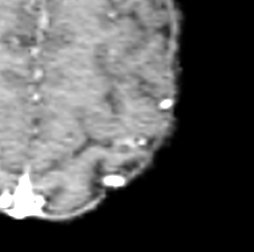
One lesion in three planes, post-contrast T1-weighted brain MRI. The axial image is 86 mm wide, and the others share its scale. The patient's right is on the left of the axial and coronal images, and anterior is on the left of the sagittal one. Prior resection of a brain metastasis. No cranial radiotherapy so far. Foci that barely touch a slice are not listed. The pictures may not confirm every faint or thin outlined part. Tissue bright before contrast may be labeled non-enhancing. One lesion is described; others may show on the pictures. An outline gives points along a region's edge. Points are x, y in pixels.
Axial: 9 × 8 mm, outline 117,138 129,138 135,142 131,151 134,157 126,160 114,157 114,139.
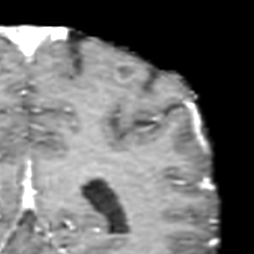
Coronal: 9 × 8 mm, faint, outline 118,61 132,62 133,73 138,75 125,83 114,80 114,66.
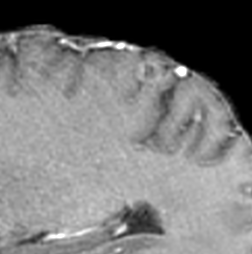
Sagittal: 9 × 8 mm, faint, outline 147,60 159,64 158,72 162,74 160,80 153,82 139,80 137,74 139,64.
There is an enhancing lesion in the left frontoparietal region. Overall size: 9 × 8 mm axially, 8 mm craniocaudally; volume 0.23 mL. About 28% of the lesion does not enhance.